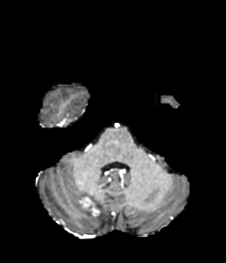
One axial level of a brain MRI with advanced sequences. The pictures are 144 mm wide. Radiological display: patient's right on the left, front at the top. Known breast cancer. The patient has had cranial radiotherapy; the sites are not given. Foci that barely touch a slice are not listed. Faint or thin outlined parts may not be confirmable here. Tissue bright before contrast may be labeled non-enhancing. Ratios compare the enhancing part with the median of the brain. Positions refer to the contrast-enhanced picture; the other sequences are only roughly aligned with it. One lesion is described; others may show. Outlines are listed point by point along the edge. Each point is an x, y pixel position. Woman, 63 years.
Contrast-enhanced T1-weighted image.
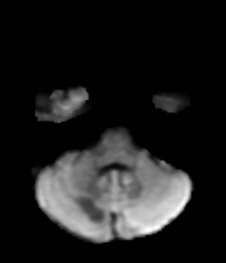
Diffusion-weighted image.
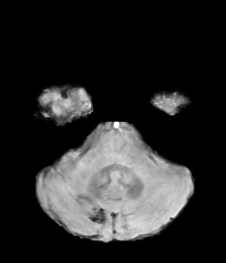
Susceptibility-weighted image.
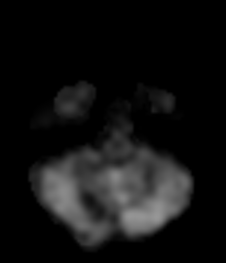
ASL perfusion image.
Findings: There is a metastasis in the right cerebellar hemisphere, measuring 17 × 10 mm. Location in the picture: outline (83, 196) (88, 196) (96, 204) (98, 208) (101, 211) (101, 214) (100, 214) (97, 217) (94, 217) (89, 212) (86, 211) (80, 205) (80, 204) (78, 203) (78, 200) (79, 200). The ASL signal of the enhancing part is about 0.4 times that of brain.